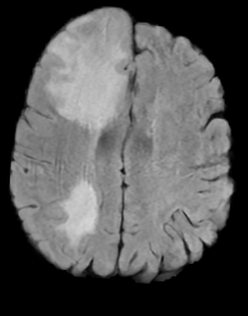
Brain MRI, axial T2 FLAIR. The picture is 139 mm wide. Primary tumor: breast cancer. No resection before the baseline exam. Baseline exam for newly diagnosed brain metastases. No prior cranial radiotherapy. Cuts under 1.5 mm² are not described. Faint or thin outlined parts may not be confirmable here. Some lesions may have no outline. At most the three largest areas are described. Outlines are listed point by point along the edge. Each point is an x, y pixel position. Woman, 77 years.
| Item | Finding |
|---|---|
| Edema 1 | 68 × 47 mm; outline (105, 11) (124, 14) (130, 21) (129, 56) (118, 66) (128, 80) (118, 114) (101, 130) (90, 130) (59, 115) (55, 100) (46, 90) (61, 65) (49, 48) (72, 24) |
| Edema 2 | 38 × 22 mm; outline (79, 180) (87, 180) (95, 188) (99, 200) (99, 216) (94, 232) (83, 236) (77, 246) (72, 246) (66, 235) (57, 228) (66, 216) (61, 210) (61, 203) (70, 195) (71, 189) |